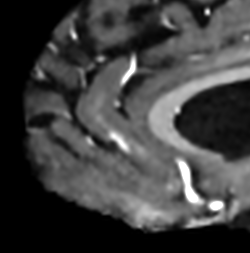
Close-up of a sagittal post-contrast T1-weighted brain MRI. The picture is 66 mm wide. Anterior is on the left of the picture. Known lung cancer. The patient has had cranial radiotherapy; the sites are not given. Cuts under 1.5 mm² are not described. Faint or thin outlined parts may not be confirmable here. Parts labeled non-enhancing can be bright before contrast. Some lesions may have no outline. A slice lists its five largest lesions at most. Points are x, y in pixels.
A metastatic lesion, 8 × 3 mm, lies in the paramedian frontal region. Location in the picture: (113, 135).